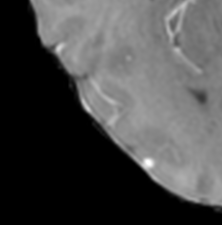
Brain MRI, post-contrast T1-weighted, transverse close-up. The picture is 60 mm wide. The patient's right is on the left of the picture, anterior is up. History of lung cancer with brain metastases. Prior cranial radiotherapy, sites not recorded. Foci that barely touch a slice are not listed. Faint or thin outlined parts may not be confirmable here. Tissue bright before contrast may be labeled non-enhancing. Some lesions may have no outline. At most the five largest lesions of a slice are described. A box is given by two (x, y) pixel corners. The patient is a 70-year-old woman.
- An enhancing nodule in the right occipital lobe measures 4 mm. Location in the picture: box (143, 157)-(157, 170).